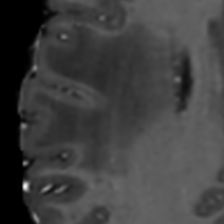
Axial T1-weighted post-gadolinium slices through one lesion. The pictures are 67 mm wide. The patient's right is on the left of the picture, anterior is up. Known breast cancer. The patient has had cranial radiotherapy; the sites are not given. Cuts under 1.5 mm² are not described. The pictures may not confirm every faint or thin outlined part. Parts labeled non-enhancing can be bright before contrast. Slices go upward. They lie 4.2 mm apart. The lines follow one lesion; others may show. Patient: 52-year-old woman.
Slice 1: the lesion has no outline here.
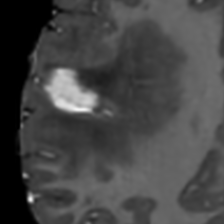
Slice 2: 18 × 14 mm.
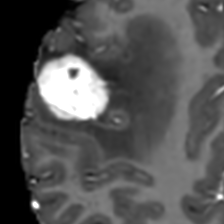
Slice 3: 24 × 20 mm.
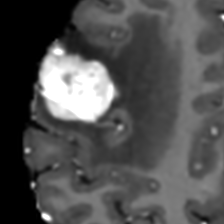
Slice 4: 27 × 22 mm.
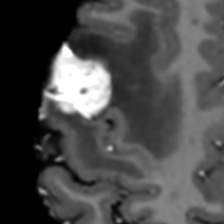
Slice 5: 24 × 19 mm.
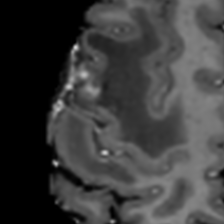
Slice 6: 10 × 5 mm in two parts.
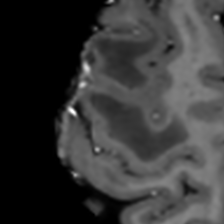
Slice 7: the lesion has no outline here.
Findings: There is an enhancing mass in the right frontoparietal region. Overall size: 27 × 22 mm axially, 21 mm craniocaudally; volume 5.3 mL.